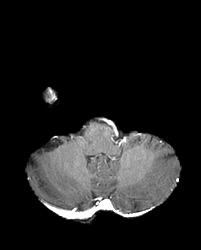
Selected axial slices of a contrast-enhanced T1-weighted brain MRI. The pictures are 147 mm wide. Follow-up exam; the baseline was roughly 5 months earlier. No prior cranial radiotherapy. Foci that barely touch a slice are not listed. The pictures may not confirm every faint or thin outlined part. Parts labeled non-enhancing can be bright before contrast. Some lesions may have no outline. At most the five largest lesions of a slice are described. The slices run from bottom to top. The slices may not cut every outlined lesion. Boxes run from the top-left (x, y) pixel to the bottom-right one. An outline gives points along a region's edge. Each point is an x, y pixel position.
Slice 1: No metastasis recorded here.
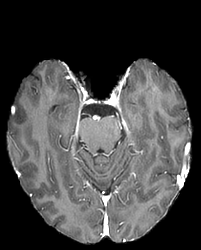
Slice 2: No metastasis recorded here.
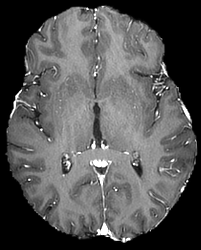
Slice 3: No metastasis recorded here.
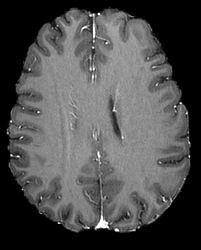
Slice 4: No metastasis recorded here.
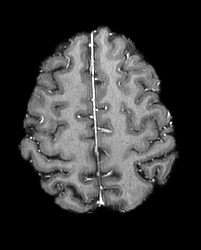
Slice 5: No metastasis is outlined at this level.
No metastasis is outlined on this exam.